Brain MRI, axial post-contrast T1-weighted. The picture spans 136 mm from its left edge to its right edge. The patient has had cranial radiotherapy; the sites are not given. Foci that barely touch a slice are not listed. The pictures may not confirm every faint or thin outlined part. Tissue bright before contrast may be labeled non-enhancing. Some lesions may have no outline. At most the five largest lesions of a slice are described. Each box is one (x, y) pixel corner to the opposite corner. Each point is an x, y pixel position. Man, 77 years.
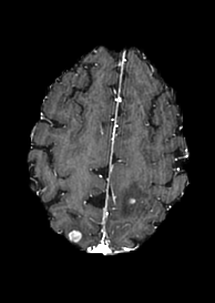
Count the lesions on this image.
Two: 9 × 9 mm in the right parietal lobe and 5 mm in the left frontoparietal region.
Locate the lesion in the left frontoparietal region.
Box (129, 197) to (136, 204).